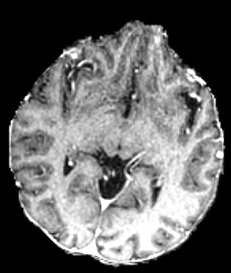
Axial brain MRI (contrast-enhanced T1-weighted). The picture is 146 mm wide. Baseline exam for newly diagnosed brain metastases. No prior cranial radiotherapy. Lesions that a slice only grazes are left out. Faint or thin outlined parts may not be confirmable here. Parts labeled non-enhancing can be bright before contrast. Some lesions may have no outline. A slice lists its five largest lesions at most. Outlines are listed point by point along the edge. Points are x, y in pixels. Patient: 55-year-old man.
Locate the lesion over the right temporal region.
Outline (12, 120) (12, 131) (11, 132) (11, 167) (9, 167) (9, 126) (11, 124).
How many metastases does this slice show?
One: 30 mm long and up to 3 mm thick over the right temporal region.